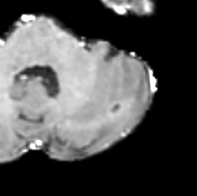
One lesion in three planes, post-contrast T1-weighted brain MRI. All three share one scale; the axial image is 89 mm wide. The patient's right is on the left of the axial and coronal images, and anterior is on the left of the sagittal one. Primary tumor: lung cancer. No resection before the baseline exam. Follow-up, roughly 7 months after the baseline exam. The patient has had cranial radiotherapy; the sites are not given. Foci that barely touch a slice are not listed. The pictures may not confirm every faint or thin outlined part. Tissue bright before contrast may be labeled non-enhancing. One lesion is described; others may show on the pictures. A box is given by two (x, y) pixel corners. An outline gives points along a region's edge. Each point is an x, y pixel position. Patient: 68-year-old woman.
Axial: 6 × 6 mm in two parts, faint, parts at box (110, 105)-(113, 108) and outline (121, 105) (124, 106) (124, 109) (121, 111) (121, 115) (120, 116) (114, 116) (119, 111).
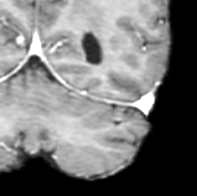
Coronal: 2 mm, faint, box (120, 124)-(124, 127).
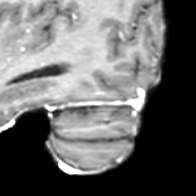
Sagittal: 6 × 1 mm, faint, box (102, 124)-(115, 127).
- There is an enhancing lesion in the left cerebellar hemisphere.
- Overall size: 6 × 6 mm axially, 1 mm craniocaudally; volume 0.03 mL.